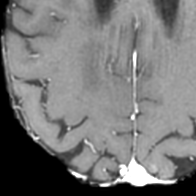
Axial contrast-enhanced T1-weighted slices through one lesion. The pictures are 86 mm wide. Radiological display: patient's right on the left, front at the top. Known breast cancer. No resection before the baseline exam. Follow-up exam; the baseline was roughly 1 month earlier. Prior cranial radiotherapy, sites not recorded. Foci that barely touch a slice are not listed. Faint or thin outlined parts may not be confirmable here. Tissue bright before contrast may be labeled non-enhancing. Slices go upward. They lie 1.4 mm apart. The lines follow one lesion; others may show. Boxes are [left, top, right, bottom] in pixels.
Slice 1: the lesion has no outline here.
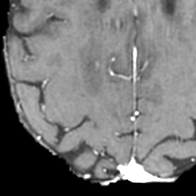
Slice 2: 4 mm, faint, box [93, 61, 100, 71].
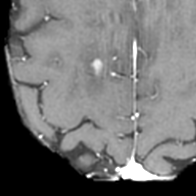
Slice 3: 7 × 5 mm, box [92, 58, 103, 73].
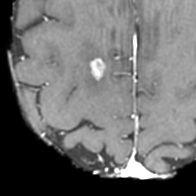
Slice 4: 11 × 7 mm, box [90, 57, 106, 81].
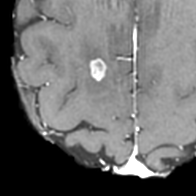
Slice 5: 11 × 9 mm, box [88, 57, 108, 82].
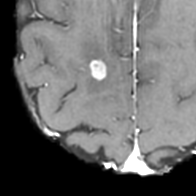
Slice 6: 10 × 8 mm, box [88, 60, 108, 81].
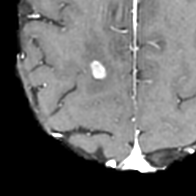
Slice 7: 10 × 8 mm, box [90, 60, 108, 80].
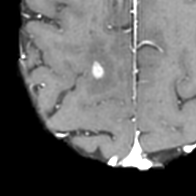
Slice 8: 9 × 7 mm, box [90, 61, 105, 79].
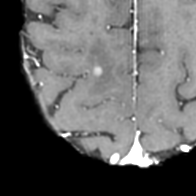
Slice 9: 5 × 5 mm, box [93, 65, 103, 76].
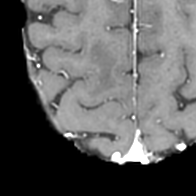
Slice 10: 3 mm, faint, box [95, 68, 101, 73].
There is an enhancing metastasis in the right frontal lobe. Overall size: 11 × 9 mm axially, 12 mm craniocaudally; volume 0.46 mL.